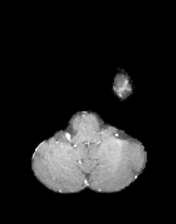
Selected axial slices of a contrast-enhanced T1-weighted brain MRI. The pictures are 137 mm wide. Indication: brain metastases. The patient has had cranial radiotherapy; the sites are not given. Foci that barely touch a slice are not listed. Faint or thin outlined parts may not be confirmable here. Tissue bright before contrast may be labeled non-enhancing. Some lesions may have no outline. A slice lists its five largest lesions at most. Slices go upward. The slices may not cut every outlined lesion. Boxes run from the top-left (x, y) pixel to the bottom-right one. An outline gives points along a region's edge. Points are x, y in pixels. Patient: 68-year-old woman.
Slice 1: No metastasis recorded here.
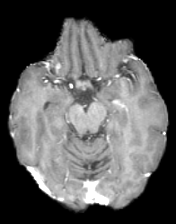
Slice 2: Metastasis in the right frontal lobe, 6 × 5 mm.
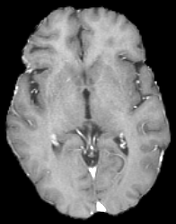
Slice 3: Faint lesion in the right deep gray matter, 2 mm, box (57, 70) to (60, 73).
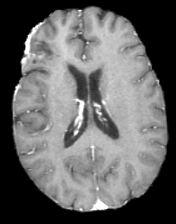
Slice 4: Enhancing tissue at the cavity margin in the right frontal lobe, 14 mm long and up to 5 mm thick; surgical cavity in the right frontal lobe, 20 × 15 mm.
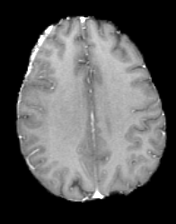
Slice 5: No metastasis recorded here.
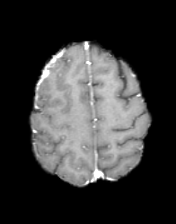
Slice 6: No metastasis recorded here.
Findings: The exam shows two outlined metastases, 0.07 mL in all. The largest by volume, 6 × 5 mm, is in the right frontal lobe. Surgical cavity in the right frontal lobe, 20 × 16 mm, with 0.40 mL of enhancing tissue at its margin.
Impression: Multiple brain metastases.